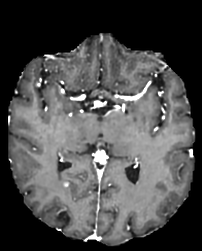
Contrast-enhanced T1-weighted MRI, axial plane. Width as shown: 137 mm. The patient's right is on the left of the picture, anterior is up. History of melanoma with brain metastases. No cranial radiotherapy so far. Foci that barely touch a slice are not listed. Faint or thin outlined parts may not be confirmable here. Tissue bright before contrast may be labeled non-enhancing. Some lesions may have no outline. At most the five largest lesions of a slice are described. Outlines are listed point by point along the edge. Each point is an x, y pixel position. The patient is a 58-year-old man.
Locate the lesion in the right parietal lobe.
Outline 64,181 69,181 68,188 63,187.
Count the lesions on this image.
One: 6 × 5 mm in the right parietal lobe.